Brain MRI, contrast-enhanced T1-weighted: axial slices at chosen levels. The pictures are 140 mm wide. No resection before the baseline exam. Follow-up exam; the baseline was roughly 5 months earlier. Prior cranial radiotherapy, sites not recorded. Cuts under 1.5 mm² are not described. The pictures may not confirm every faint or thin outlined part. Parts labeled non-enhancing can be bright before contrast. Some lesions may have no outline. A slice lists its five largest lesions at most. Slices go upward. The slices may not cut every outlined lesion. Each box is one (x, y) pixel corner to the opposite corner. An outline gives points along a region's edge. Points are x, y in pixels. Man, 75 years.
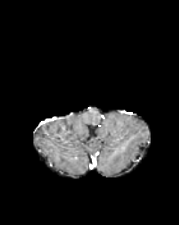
Slice 1: Metastasis in the right medial cerebellum, 2 mm.
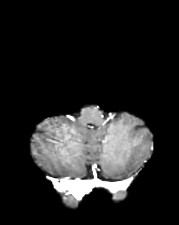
Slice 2: No lesion marked on this slice.
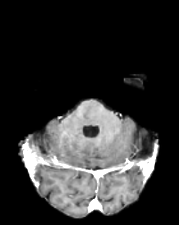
Slice 3: No metastasis is outlined at this level.
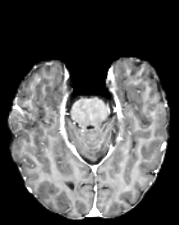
Slice 4: No lesion marked on this slice.
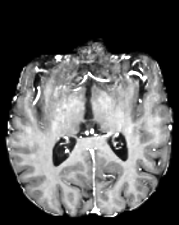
Slice 5: No metastasis is outlined at this level.
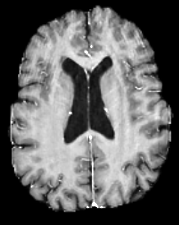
Slice 6: No metastasis is outlined at this level.
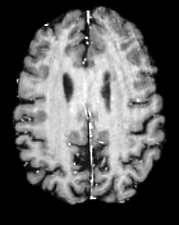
Slice 7: Metastasis in the left frontal lobe, 3 mm.
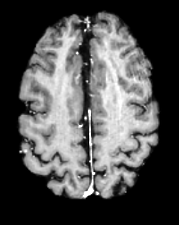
Slice 8: Enhancing lesion in the right parietal lobe, 4 mm.
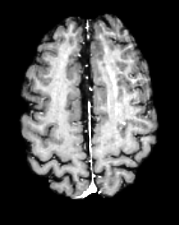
Slice 9: Enhancing nodule in the left frontal lobe, 3 mm.
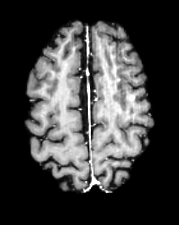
Slice 10: Enhancing nodule in the left frontal lobe, 6 × 5 mm.
Five metastases are outlined on this exam, with a total volume of 0.10 mL. The largest by volume lies in the left frontal lobe and measures 6 × 5 mm. Supratentorial: four; infratentorial: one.